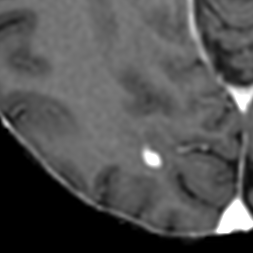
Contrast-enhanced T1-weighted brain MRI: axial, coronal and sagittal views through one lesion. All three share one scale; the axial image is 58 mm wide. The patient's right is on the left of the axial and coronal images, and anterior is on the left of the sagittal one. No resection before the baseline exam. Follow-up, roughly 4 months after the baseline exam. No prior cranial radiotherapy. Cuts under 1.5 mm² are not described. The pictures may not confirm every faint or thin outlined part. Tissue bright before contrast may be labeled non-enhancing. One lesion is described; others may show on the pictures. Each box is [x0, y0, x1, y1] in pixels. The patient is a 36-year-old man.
Axial: 7 × 5 mm, box [140, 145, 165, 174].
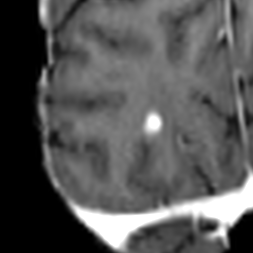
Coronal: 9 × 5 mm, box [143, 104, 166, 144].
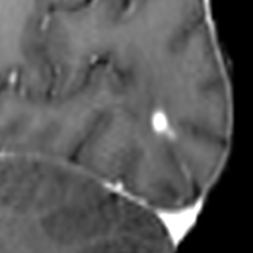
Sagittal: 10 × 8 mm, box [150, 104, 178, 144].
There is a metastasis near the tentorium on the right. It measures 7 × 5 mm in the axial plane and 9 mm in total height, with a volume of 0.16 mL. The part labeled non-enhancing makes up 64% of its volume.